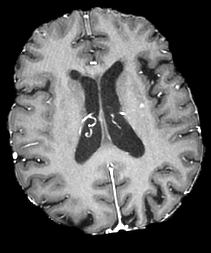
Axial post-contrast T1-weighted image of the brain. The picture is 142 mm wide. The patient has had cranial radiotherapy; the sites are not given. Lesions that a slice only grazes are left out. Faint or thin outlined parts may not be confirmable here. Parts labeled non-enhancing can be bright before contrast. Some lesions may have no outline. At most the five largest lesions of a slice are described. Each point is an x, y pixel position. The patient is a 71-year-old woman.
- Two metastases lie at this level.
- There is a lesion in the right frontal lobe, measuring 8 × 6 mm in two parts. It is faint on this slice. In the picture: parts at (39, 33) and (44, 31).
- A metastasis in the left subinsular region measures 4 mm. Position: (142, 105).